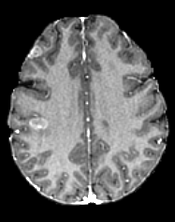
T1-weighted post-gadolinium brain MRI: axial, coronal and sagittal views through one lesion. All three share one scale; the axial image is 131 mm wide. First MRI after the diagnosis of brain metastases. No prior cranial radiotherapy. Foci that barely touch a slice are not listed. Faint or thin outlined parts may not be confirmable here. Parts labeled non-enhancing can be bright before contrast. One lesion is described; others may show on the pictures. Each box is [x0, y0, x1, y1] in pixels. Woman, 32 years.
Axial: 11 × 9 mm, box [29, 45, 43, 59].
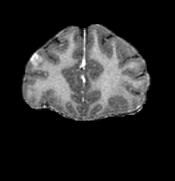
Coronal: 11 × 9 mm, box [31, 54, 43, 68].
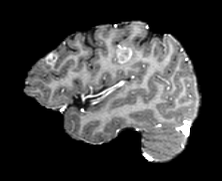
Sagittal: 11 × 9 mm, box [45, 54, 57, 68].
The images show a metastasis in the right frontal lobe. Overall size: 11 × 9 mm axially, 10 mm craniocaudally; volume 0.37 mL. About 9% of the lesion does not enhance.